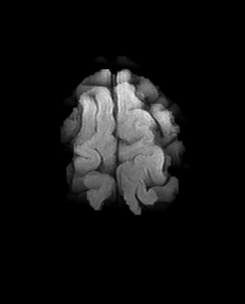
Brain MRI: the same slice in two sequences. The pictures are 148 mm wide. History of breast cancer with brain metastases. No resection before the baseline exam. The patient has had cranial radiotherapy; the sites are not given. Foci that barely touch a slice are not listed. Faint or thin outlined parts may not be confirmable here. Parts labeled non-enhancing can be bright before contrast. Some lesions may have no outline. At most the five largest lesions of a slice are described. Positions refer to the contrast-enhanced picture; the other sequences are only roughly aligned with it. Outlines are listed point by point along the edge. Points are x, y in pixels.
FLAIR image.
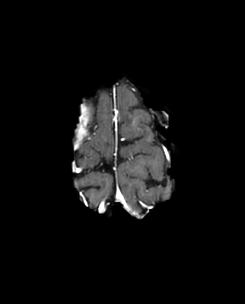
Post-contrast T1-weighted image.
Over the right frontal region there is a plaque-like enhancing deposit, 30 × 10 mm. Position: outline (84, 103) (89, 106) (91, 111) (89, 137) (85, 138) (80, 147) (74, 151) (74, 131) (80, 120) (81, 104).